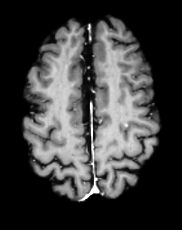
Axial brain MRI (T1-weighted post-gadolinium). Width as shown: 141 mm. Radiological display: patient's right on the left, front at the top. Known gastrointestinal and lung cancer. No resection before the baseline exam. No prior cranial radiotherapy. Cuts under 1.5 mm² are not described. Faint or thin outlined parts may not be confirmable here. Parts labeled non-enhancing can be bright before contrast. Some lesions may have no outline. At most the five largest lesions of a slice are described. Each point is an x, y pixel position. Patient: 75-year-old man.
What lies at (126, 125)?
A metastasis in the left frontal lobe measures 4 mm.
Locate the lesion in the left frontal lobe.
(126, 125).